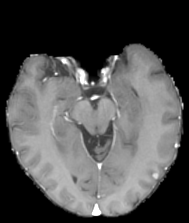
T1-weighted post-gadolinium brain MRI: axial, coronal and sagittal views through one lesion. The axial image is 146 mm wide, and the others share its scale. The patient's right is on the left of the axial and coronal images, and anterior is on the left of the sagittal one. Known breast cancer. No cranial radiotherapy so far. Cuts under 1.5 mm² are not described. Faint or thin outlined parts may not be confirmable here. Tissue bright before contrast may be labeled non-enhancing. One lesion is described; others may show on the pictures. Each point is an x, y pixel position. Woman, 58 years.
Axial: 6 × 6 mm, (155, 175).
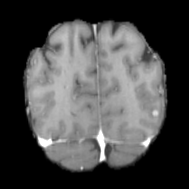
Coronal: 7 × 6 mm, (155, 111).
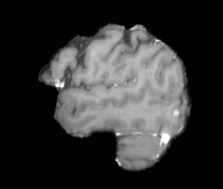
Sagittal: 7 × 6 mm, (175, 112).
- There is a metastasis in the left occipital lobe.
- It measures 6 × 6 mm in the axial plane and 6 mm in total height, with a volume of 0.10 mL.